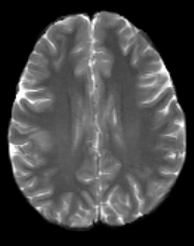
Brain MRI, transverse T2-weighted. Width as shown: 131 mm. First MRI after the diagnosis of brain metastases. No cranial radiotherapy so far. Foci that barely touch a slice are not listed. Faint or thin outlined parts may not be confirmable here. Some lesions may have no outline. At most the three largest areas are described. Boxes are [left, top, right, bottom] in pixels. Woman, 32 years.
Edema of 22 × 16 mm is seen at this level, with no outlined lesion in it. Extent of the bright signal: box [26, 128, 57, 152]. A lesion of 6 × 4 mm in the right frontal lobe has surrounding bright signal, in keeping with edema, over 10 × 6 mm. Extent of the bright signal: box [34, 56, 49, 64].